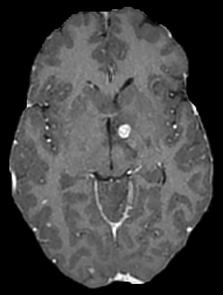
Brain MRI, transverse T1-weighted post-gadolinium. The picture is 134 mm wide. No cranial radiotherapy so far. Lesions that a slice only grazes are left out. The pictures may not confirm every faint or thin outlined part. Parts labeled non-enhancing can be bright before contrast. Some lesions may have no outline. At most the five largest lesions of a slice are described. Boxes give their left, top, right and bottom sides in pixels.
Four lesions are outlined on this slice. There is a metastasis in the right temporal lobe, measuring 3 mm. Position: box left=42, top=200, right=47, bottom=203. A metastasis in the right temporo-occipital region measures 3 mm. Location in the picture: box left=47, top=223, right=51, bottom=227. Near the tentorium on the right there is an enhancing nodule, 3 mm. Position: box left=90, top=268, right=94, bottom=273. An enhancing nodule in the left cerebral hemisphere measures 10 × 9 mm. Position: box left=118, top=124, right=131, bottom=139.